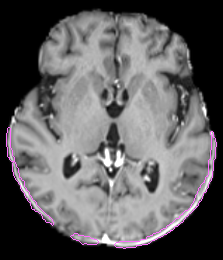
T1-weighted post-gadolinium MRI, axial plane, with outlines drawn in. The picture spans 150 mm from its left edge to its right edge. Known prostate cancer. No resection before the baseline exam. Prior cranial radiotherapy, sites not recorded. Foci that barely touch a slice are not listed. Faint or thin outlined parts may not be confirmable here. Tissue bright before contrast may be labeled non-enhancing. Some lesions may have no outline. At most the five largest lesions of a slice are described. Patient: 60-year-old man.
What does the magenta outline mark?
A plaque-like enhancing deposit over the right cerebral hemisphere measures 98 mm from end to end in three parts. There is a sheet-like enhancing lesion over the left cerebral hemisphere, measuring 101 mm long and up to 5 mm thick.